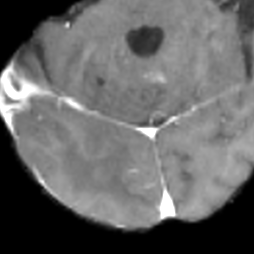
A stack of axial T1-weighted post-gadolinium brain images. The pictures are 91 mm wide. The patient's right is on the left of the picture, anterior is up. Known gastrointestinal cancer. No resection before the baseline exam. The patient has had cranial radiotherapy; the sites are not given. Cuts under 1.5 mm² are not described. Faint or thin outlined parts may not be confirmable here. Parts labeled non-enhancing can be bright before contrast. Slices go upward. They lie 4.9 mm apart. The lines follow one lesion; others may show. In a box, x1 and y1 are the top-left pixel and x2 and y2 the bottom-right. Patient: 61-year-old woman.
Slice 1: the lesion has no outline here.
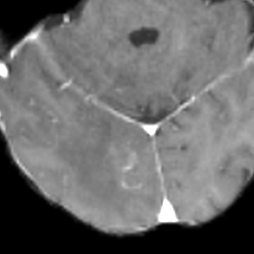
Slice 2: 13 × 8 mm in two parts, faint, parts at box x1=108 y1=143 x2=117 y2=155 and box x1=122 y1=153 x2=138 y2=173.
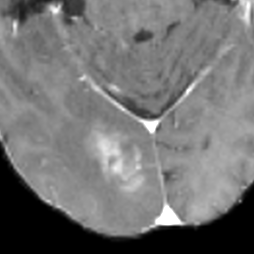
Slice 3: 31 × 17 mm, with a part labeled non-enhancing, box x1=85 y1=122 x2=148 y2=196.
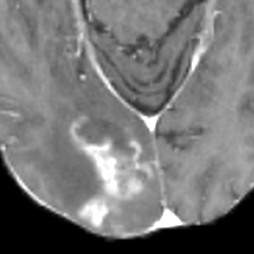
Slice 4: 45 × 32 mm in two parts, with a part labeled non-enhancing, parts at box x1=69 y1=114 x2=154 y2=231 and box x1=117 y1=225 x2=128 y2=234.
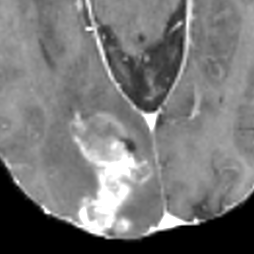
Slice 5: 48 × 33 mm, with a part labeled non-enhancing, box x1=69 y1=110 x2=154 y2=235.
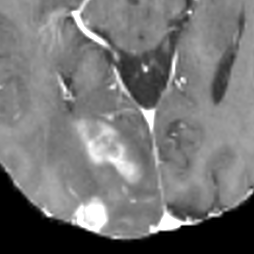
Slice 6: 41 × 28 mm in three parts, with a part labeled non-enhancing, parts at box x1=71 y1=120 x2=144 y2=183 and box x1=75 y1=196 x2=111 y2=233 and box x1=108 y1=188 x2=118 y2=200.
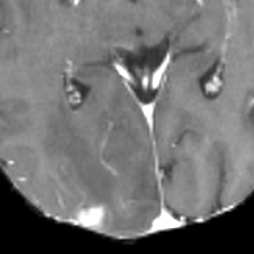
Slice 7: 12 × 11 mm, with a part labeled non-enhancing, box x1=77 y1=206 x2=105 y2=231.
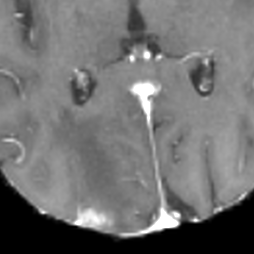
Slice 8: 12 × 8 mm, with a part labeled non-enhancing, box x1=78 y1=208 x2=109 y2=228.
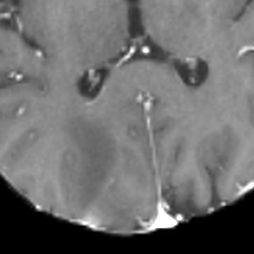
Slice 9: the lesion has no outline here.
Findings: The images show a metastasis in the right parieto-occipital region. It measures 48 × 33 mm in the axial plane and 32 mm in total height, with a volume of 12 mL. The part labeled non-enhancing makes up 26% of its volume.